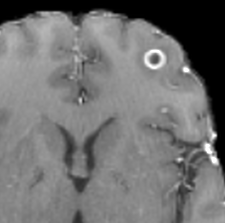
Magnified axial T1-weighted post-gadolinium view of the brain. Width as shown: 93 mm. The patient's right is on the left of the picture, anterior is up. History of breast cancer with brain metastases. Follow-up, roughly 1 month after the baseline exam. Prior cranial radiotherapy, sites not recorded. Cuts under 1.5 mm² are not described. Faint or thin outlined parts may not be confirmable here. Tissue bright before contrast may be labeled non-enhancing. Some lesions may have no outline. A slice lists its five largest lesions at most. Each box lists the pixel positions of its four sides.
- An enhancing lesion, 11 × 9 mm, lies in the left frontal lobe. Its center does not enhance. Position: box left=141, top=47, right=167, bottom=69.